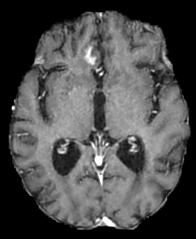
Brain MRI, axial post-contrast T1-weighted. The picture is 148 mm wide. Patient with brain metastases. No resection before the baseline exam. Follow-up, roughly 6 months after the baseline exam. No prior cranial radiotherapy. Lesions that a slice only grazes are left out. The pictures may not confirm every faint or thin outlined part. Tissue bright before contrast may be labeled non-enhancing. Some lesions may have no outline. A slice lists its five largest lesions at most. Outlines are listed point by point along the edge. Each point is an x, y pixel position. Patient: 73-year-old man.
{"lesion 1": "metastasis in the right cerebral hemisphere, 16 × 9 mm; outline (89, 44) (93, 46) (92, 56) (97, 57) (94, 67) (83, 59)"}